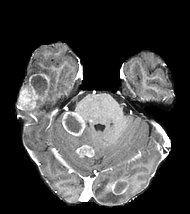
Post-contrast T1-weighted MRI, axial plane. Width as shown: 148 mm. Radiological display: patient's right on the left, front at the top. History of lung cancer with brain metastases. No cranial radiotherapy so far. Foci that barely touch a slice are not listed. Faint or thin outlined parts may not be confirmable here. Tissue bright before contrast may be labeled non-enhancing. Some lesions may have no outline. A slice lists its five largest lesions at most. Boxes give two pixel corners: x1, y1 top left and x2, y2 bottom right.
Findings: Five metastases lie at this level. In the right temporal lobe there is a centrally non-enhancing metastasis, 34 × 24 mm. A non-enhancing core lies within it. Position: box x1=16 y1=73 x2=50 y2=111. A centrally non-enhancing metastasis, 22 × 18 mm, lies near the tentorium on the right. A rim of enhancement surrounds a non-enhancing core. Position: box x1=62 y1=111 x2=86 y2=137. An enhancing lesion, 16 × 12 mm, lies in the right posterior fossa. It has a non-enhancing center. Location in the picture: box x1=75 y1=144 x2=95 y2=159. An enhancing metastasis in the brainstem measures 3 mm. Location in the picture: box x1=89 y1=119 x2=93 y2=122. There is a centrally non-enhancing metastasis in the left parieto-occipital region, measuring 20 × 13 mm. It enhances as a rim around a non-enhancing center. In the picture: box x1=104 y1=178 x2=129 y2=196.
Impression: Multiple brain metastases.